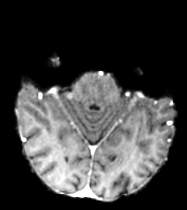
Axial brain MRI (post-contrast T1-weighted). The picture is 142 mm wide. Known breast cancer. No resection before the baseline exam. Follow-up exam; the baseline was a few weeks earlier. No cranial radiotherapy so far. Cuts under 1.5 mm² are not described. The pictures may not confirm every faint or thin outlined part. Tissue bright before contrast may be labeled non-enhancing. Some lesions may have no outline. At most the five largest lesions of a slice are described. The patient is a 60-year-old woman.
- In the right cerebellar hemisphere there is an enhancing metastasis, 6 × 5 mm.